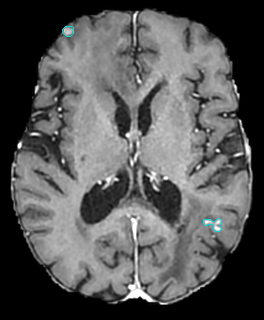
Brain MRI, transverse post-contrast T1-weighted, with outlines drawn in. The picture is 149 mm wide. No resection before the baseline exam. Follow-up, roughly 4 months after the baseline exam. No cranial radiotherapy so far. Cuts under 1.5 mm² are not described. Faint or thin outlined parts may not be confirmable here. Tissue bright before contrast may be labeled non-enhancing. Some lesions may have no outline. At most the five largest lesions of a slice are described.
Cyan: tumor.
Two lesions are outlined on this slice. An enhancing lesion in the right frontal lobe measures 6 × 6 mm. An enhancing lesion in the left temporoparietal region measures 11 × 7 mm.